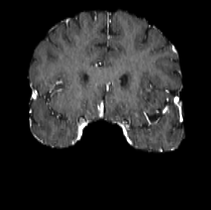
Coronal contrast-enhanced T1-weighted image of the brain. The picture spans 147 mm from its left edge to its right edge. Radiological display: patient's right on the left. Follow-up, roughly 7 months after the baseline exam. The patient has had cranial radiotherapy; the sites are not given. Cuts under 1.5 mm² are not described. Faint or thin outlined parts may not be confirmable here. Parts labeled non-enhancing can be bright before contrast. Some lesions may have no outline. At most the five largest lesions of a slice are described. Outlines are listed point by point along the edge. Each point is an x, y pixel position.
Findings: This slice shows two metastases. A faint lesion at the surface of the left frontal region measures 3 mm. Position: (153, 26). A metastasis, 9 × 3 mm, lies in the left frontal lobe. In the picture: outline (172, 43) (172, 44) (175, 46) (175, 49) (178, 54) (175, 54) (172, 51) (170, 44).
Impression: Multiple brain metastases.